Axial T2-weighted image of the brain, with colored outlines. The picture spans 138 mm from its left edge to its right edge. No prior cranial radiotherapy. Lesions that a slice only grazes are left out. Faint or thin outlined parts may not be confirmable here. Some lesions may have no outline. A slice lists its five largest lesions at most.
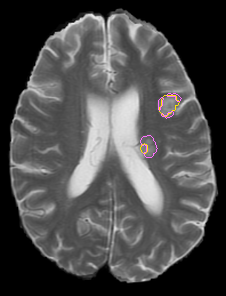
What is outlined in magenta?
Edema, covering 1.1 cm² of this slice.
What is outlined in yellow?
A metastasis, 6 × 4 mm, lies in the left subinsular region. There is a lesion in the left frontal lobe, measuring 14 × 10 mm.